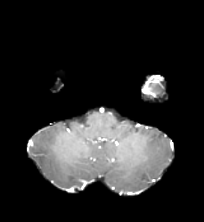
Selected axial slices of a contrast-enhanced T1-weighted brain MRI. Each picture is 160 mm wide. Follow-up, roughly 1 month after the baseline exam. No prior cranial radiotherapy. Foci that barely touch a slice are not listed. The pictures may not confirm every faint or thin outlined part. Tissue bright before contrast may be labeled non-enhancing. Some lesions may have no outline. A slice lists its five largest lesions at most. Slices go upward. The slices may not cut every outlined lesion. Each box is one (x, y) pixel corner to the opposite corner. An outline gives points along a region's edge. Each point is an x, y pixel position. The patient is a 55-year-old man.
Slice 1: Surgical cavity in the right cerebellar hemisphere, 6 × 4 mm.
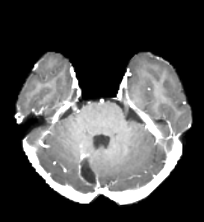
Slice 2: Enhancing lesion on the right, 6 × 5 mm; surgical cavity in the right cerebellar hemisphere, 40 × 15 mm.
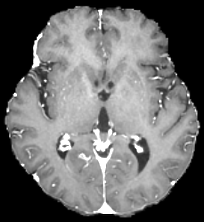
Slice 3: No metastasis recorded here.
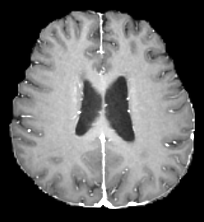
Slice 4: No lesion marked on this slice.
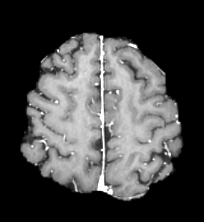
Slice 5: No lesion marked on this slice.
A single metastasis is outlined on the right: 6 × 5 mm, 0.04 mL. Surgical cavity in the right cerebellar hemisphere, 40 × 15 mm, with no outlined tumor touching it.